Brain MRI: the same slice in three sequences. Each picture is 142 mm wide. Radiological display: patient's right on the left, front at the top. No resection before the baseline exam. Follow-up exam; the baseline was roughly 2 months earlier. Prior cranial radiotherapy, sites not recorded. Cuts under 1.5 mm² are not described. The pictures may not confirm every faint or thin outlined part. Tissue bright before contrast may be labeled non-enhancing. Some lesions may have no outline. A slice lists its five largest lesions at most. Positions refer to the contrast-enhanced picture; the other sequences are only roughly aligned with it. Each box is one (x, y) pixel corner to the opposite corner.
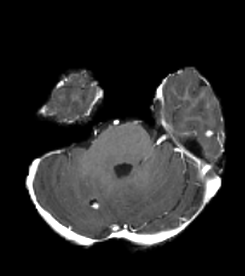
T1-weighted post-gadolinium image.
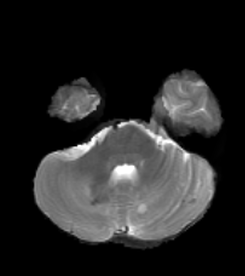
T2-weighted image.
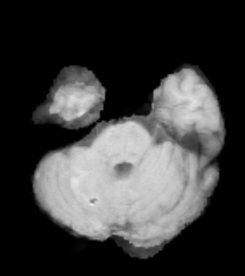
Unenhanced T1-weighted image.
Two metastases lie at this level. In the right cerebellar hemisphere there is a metastasis, 7 × 5 mm. Bright T2/FLAIR signal (edema or treatment change) of 12 × 9 mm surrounds it. In the picture: box (89, 202) to (100, 211). In the left temporal lobe there is a metastasis, 6 × 5 mm. Location in the picture: box (205, 129) to (214, 138).